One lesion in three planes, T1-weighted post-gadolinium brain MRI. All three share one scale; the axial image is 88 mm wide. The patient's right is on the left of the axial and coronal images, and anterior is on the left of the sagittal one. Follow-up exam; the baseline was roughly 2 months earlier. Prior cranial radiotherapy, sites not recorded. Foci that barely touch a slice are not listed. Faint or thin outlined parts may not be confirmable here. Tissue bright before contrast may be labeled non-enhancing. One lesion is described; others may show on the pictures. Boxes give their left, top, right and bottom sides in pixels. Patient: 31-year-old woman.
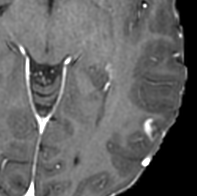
Axial: 11 × 8 mm, box left=143, top=118, right=160, bottom=142.
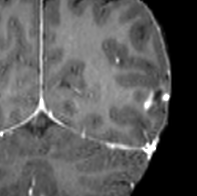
Coronal: 14 × 7 mm, box left=143, top=85, right=167, bottom=111.
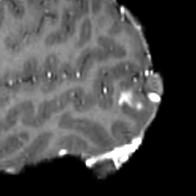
Sagittal: 13 × 9 mm, box left=118, top=89, right=143, bottom=111.
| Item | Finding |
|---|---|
| Lesion | enhancing metastasis in the left temporal lobe |
| Size | 11 × 8 mm axial, 12 mm high, 0.44 mL |
| Non-enhancing core | 22% |